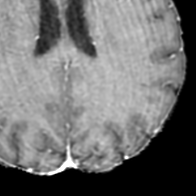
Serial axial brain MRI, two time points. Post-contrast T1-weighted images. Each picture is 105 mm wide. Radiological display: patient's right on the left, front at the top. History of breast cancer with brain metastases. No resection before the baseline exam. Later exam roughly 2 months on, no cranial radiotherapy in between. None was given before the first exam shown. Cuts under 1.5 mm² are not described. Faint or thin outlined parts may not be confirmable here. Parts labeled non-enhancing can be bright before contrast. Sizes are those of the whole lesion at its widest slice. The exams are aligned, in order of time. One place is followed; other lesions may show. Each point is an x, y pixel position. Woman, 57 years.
First exam: 15 mm across, 0.39 mL in two parts, faint, parts at (146, 143) and (115, 164).
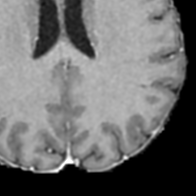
Second exam: 41 mm across, 1.3 mL in four parts, parts at (125, 159) and (136, 152) and (159, 129).
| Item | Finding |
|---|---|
| Lesion | sheet-like enhancing lesion over the left parieto-occipital region |
| Second exam | has a volume of 1.3 mL, previously 0.39 mL |